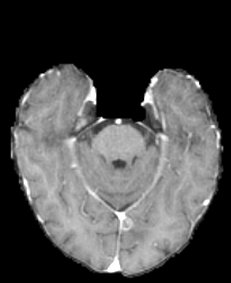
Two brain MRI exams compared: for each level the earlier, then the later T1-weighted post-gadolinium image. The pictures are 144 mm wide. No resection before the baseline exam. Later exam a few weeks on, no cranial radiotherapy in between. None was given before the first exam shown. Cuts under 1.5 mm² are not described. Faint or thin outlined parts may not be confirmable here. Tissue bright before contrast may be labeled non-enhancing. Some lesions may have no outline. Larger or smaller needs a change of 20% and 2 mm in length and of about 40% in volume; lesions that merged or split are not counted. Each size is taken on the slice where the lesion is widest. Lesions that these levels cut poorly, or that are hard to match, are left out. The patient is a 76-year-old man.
Level 1, earlier: lesion near the tentorium on the left, 10 mm.
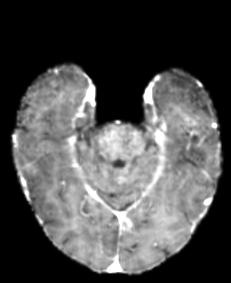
Level 1, later: the lesion near the tentorium on the left measures about the same, 11 mm.
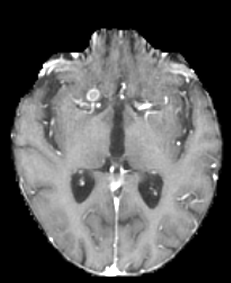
Level 2, earlier: lesion in the right cerebral hemisphere, 11 mm.
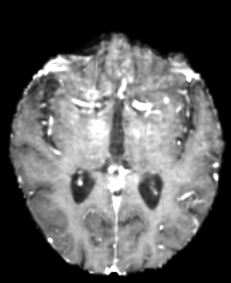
Level 2, later: the lesion in the right cerebral hemisphere measures 11 mm, previously 11 mm (volume 0.41 to 0.30 mL).
Outlined metastases on the whole exam: two earlier, two now. Their total volume went from 0.78 to 0.64 mL. Among the lesions described: one stable.